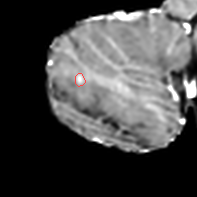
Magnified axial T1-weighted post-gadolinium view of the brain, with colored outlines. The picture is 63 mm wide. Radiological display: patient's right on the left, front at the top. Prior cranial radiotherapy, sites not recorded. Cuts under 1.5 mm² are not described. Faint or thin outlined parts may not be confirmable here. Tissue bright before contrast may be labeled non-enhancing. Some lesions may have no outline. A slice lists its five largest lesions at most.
Red: tumor.
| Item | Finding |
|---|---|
| Lesion 1 | enhancing nodule in the right cerebellar hemisphere, 4 mm |